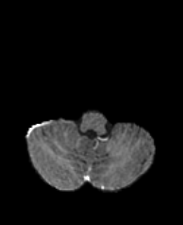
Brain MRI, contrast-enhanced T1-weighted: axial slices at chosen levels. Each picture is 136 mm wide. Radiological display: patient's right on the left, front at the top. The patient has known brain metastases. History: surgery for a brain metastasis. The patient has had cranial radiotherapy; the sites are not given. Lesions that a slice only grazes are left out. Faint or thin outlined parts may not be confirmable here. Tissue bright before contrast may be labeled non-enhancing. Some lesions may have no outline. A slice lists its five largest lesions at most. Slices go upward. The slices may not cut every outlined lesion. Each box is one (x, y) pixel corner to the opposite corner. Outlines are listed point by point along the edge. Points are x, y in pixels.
Slice 1: No metastasis recorded here.
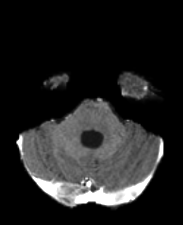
Slice 2: Surgical cavity near the tentorium on the right, 10 × 8 mm; outline 47,193 59,193 59,199 55,199 54,201 51,201.
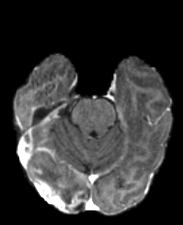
Slice 3: Enhancing tissue at the cavity margin over the right cerebral hemisphere, 10 × 7 mm, outline 62,203 65,203 65,207 68,209 67,213 60,211 58,208 56,208 57,205 61,205 61,206; surgical cavity near the tentorium on the right, 29 × 12 mm; outline 33,179 38,180 39,182 46,183 51,189 53,189 62,201 62,206 59,205 57,206 47,205 40,197 40,195 38,194 37,191 35,190 34,185 32,184.
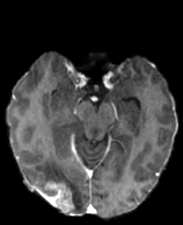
Slice 4: Enhancement along the surgical cavity over the right cerebral hemisphere, 28 mm from end to end in two parts, parts at outline 49,180 54,180 54,181 57,183 66,183 66,185 69,187 70,191 72,192 72,198 73,200 75,201 75,208 74,209 72,208 72,204 70,203 69,197 66,195 66,192 68,191 67,190 63,190 62,189 60,190 62,188 61,187 50,186 49,185 47,186 46,189 44,188 44,185 48,182 and outline 62,198 63,199 63,201 65,202 65,205 63,205 63,203 62,202 60,202 60,199; surgical cavity near the tentorium on the right, 26 × 18 mm; outline 49,184 51,186 59,186 62,187 64,190 68,190 66,193 66,194 69,196 70,202 72,203 72,211 71,212 69,212 68,214 62,214 60,212 56,211 55,209 51,208 49,204 47,203 47,197 49,196 50,198 54,197 54,193 53,192 47,192 46,186 48,186.
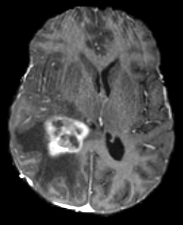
Slice 5: Ring-enhancing metastasis in the right cerebral hemisphere, 37 × 34 mm, outline 53,116 72,117 87,124 89,135 80,152 49,157 43,144 46,138 44,121.
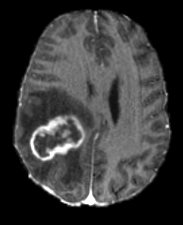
Slice 6: Ring-enhancing metastasis in the right cerebral hemisphere, 44 × 30 mm, outline 71,114 80,120 84,128 82,145 71,149 66,155 57,155 51,161 35,158 30,146 32,132 51,118.
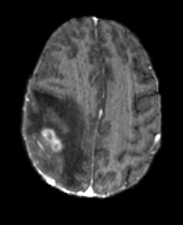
Slice 7: Metastasis in the right cerebral hemisphere, 20 × 10 mm, outline 44,129 53,129 56,133 56,136 62,145 59,152 54,152 51,149 50,144 44,139 42,135.
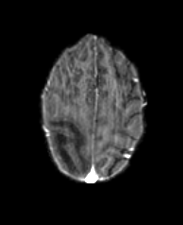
Slice 8: No metastasis is outlined at this level.
{"metastasis": "single, 44 × 30 mm in the right cerebral hemisphere, 26 mL", "cavity": "near the tentorium on the right, 30 × 12 mm, with 1.1 mL of enhancing tissue at its margin"}